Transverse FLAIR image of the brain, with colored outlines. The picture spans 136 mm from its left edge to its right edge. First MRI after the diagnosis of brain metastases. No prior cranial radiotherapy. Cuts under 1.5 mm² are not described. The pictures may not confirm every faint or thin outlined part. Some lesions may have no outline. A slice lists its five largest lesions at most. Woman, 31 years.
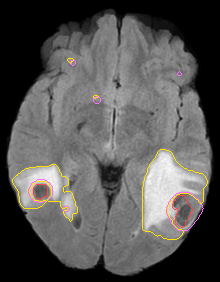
Magenta: tumor; red: non-enhancing core; yellow: edema.
Six metastases lie at this level. There is a lesion in the right temporoparietal region, measuring 15 × 14 mm. Bright T2/FLAIR signal (edema) of 45 × 33 mm surrounds it. A metastasis, 4 mm, lies in the right temporo-occipital region. It shares the same area of edema. A metastasis in the right frontal lobe measures 3 mm. A metastasis, 4 mm, lies in the right deep gray matter. A metastasis in the left temporoparietal region measures 24 × 22 mm. T2/FLAIR-bright signal around it, in keeping with edema, spans 56 × 44 mm.